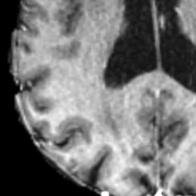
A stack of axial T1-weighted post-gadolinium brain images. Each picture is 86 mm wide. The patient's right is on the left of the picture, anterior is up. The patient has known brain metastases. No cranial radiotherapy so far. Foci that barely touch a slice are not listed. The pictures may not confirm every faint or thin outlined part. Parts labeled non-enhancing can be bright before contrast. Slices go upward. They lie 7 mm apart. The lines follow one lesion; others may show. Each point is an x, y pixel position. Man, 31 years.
Slice 1: the lesion has no outline here.
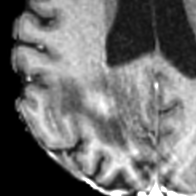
Slice 2: 12 × 9 mm, (103, 104).
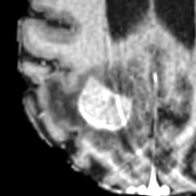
Slice 3: 26 × 22 mm, (104, 109).
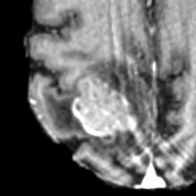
Slice 4: 33 × 24 mm, (101, 111).
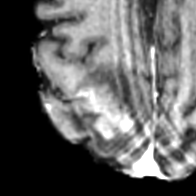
Slice 5: 31 × 21 mm, (99, 109).
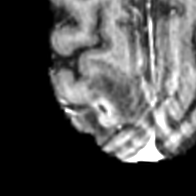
Slice 6: 15 × 10 mm, (105, 110).
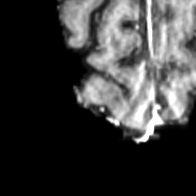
Slice 7: the lesion has no outline here.
The images show a metastasis in the right frontoparietal region. It measures 33 × 24 mm in the axial plane and 34 mm in total height, with a volume of 11 mL.